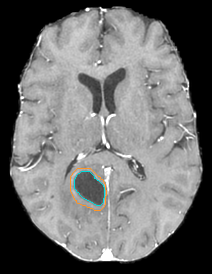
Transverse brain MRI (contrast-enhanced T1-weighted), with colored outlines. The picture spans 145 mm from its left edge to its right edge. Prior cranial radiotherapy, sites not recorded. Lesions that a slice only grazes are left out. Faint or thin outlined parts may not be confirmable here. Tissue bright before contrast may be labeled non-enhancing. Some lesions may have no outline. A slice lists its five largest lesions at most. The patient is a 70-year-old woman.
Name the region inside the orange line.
A largely non-enhancing lesion in the right parieto-occipital region measures 32 × 23 mm.
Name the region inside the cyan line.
The non-enhancing core, 26 × 18 mm.